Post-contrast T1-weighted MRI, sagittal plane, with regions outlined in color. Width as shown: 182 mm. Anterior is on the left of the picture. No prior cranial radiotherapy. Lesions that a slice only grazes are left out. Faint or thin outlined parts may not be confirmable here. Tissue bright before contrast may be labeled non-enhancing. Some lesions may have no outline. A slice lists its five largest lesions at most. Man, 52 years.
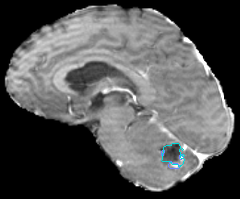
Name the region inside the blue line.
There is enhancement along the surgical cavity in the left cerebellar hemisphere, measuring 5 mm. In the left cerebellar hemisphere there is enhancement along the surgical cavity, 8 × 5 mm. There is enhancement along the surgical cavity in the left cerebellar hemisphere, measuring 3 mm.
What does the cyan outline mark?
There is a surgical cavity in the left cerebellar hemisphere, 19 × 18 mm on this slice.